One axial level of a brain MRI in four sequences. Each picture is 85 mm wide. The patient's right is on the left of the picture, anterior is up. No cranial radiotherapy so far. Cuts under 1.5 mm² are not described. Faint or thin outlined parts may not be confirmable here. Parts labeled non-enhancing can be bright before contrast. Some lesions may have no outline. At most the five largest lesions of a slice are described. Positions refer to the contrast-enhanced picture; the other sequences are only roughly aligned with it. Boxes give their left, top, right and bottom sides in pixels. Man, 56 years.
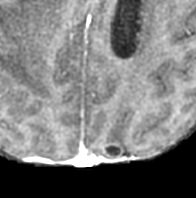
Post-contrast T1-weighted image.
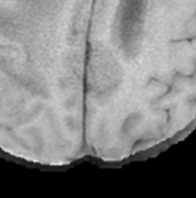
Pre-contrast T1-weighted image.
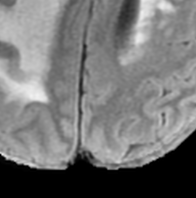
FLAIR image.
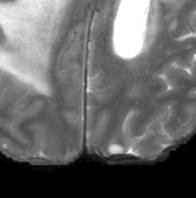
T2-weighted image.
{"lesion 1": "lesion in the left parieto-occipital region, 10 × 8 mm; box left=102, top=142, right=125, bottom=159"}